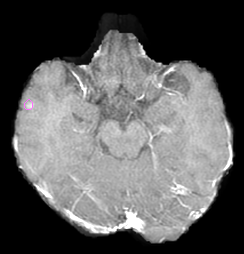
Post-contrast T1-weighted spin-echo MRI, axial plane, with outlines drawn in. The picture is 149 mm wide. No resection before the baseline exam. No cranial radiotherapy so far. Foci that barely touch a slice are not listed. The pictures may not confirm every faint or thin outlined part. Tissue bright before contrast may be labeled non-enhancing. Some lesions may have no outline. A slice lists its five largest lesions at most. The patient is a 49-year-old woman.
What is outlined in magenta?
An enhancing metastasis in the right temporal lobe measures 6 × 5 mm.